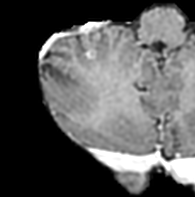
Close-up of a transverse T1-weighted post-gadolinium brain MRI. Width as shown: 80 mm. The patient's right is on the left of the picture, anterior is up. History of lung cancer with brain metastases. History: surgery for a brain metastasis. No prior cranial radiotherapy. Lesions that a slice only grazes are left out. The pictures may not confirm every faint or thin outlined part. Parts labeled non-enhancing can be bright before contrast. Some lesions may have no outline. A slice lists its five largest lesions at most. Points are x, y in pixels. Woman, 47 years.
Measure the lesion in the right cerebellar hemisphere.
About 5 × 4 mm.
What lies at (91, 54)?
In the right cerebellar hemisphere there is a metastasis, 5 × 4 mm.
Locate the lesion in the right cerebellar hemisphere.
(91, 54).